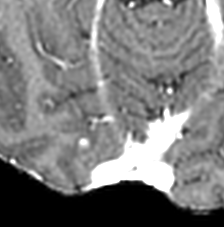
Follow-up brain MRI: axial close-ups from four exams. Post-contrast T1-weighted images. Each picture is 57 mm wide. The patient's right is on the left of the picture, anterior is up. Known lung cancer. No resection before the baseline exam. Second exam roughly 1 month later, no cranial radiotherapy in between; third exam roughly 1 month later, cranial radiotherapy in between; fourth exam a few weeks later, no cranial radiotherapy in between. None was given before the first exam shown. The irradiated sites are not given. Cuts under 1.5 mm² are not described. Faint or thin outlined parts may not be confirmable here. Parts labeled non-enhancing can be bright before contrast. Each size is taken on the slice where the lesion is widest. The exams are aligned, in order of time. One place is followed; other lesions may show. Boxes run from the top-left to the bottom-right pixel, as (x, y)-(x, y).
First exam: 4 mm, 0.02 mL, box (78, 138)-(89, 149).
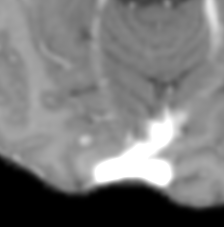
Second exam: 4 mm, 0.03 mL, faint, box (78, 133)-(92, 147).
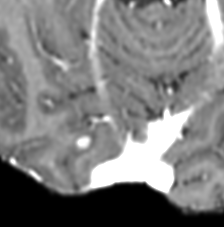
Third exam: 5 mm, 0.04 mL, box (75, 133)-(91, 149).
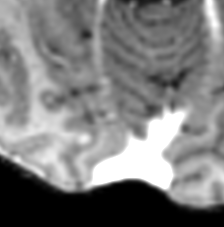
Fourth exam: 5 mm, 0.04 mL, box (75, 130)-(92, 147).
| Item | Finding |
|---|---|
| Lesion | lesion near the tentorium on the right |
| Second exam | measures 4 mm against 4 mm before (volume 0.02 to 0.03 mL) |
| Third exam | measures 5 mm against 4 mm before (volume 0.03 to 0.04 mL) |
| Fourth exam | measures 5 mm against 5 mm before (volume 0.04 to 0.04 mL) |